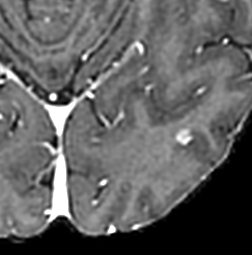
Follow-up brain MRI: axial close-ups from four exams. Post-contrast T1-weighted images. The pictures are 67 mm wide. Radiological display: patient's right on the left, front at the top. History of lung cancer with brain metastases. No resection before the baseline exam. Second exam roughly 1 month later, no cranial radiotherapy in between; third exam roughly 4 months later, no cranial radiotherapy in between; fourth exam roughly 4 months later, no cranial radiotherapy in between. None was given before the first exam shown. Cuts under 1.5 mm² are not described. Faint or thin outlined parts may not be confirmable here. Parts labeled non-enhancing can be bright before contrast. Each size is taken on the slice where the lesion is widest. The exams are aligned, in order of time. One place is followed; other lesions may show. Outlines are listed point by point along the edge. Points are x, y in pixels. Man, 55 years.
First exam: 6 × 5 mm, 0.05 mL, outline 180,129 189,129 193,137 185,149 175,140.
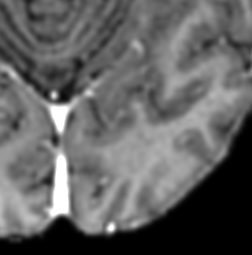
Second exam: no lesion outlined at this place.
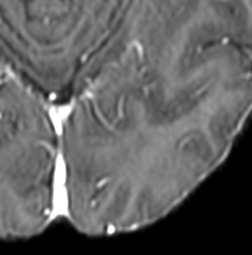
Third exam: no lesion outlined at this place.
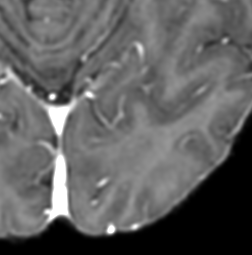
Fourth exam: no lesion outlined at this place.
A metastasis in the left temporo-occipital region is followed. On the second exam, it is not outlined any more (6 mm before). On the third exam, it still has no outline. On the fourth exam, it still has no outline.